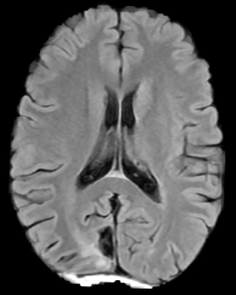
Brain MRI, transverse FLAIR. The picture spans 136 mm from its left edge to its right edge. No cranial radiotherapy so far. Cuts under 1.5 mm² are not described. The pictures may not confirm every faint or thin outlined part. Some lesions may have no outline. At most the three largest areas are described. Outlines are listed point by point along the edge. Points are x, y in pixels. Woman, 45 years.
Findings: The surgical cavity in the right parieto-occipital region is bordered by 32 × 18 mm of bright signal, edema or treatment change. Extent of the bright signal: outline 73,226 77,226 84,233 87,233 90,229 96,230 96,237 90,243 90,250 99,257 105,258 110,265 109,269 98,270 89,264 84,264 84,260 81,257 77,244 71,236 71,228.
Impression: Perilesional edema or treatment change.